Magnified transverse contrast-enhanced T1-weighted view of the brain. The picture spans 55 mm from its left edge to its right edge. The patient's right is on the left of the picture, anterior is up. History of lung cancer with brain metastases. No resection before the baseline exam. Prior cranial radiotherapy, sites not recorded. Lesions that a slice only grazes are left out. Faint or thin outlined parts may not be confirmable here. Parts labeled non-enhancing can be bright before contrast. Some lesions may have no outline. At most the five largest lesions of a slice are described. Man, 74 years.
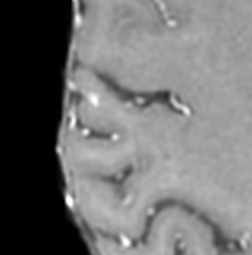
In the right parietal lobe there is an enhancing lesion, 3 mm.